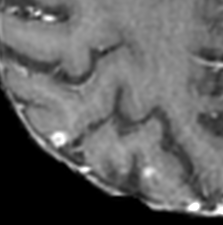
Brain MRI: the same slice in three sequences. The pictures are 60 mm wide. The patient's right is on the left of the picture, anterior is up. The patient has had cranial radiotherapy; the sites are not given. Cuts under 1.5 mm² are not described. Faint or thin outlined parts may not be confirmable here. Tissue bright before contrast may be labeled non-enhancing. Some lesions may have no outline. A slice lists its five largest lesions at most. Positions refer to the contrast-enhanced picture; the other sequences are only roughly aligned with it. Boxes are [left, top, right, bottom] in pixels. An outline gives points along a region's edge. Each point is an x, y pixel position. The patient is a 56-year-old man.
Post-contrast T1-weighted image.
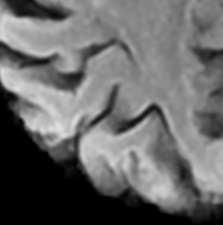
FLAIR image.
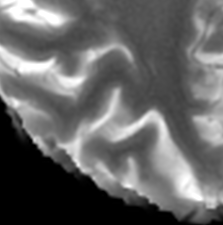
T2-weighted image.
In the right parietal lobe there is an enhancing lesion, 6 × 5 mm. It is ring-enhancing. In the picture: outline 54,131 65,131 67,142 59,147 49,144 46,134. An enhancing nodule, 5 mm, lies in the right parietal lobe. In the picture: box [141, 165, 157, 180].